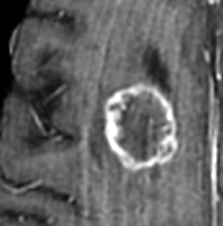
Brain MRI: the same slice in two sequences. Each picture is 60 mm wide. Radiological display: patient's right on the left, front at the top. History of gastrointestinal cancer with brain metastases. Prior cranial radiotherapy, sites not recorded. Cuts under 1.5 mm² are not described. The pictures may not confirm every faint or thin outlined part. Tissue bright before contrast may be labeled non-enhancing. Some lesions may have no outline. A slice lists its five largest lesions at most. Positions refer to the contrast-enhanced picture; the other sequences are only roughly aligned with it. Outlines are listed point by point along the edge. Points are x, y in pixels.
Post-contrast T1-weighted image.
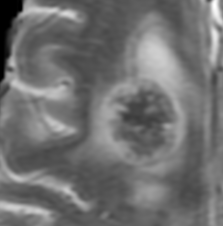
T2-weighted image.
Findings: There is a ring-enhancing lesion in the right cerebral hemisphere, measuring 25 × 22 mm. It enhances as a rim around a non-enhancing center. Bright T2/FLAIR signal (edema or treatment change) of 41 × 18 mm is outlined beside it. Location in the picture: outline 135,81 159,87 179,119 170,164 136,174 121,167 102,138 102,104.
Impression: Ring-enhancing lesion in the right cerebral hemisphere.